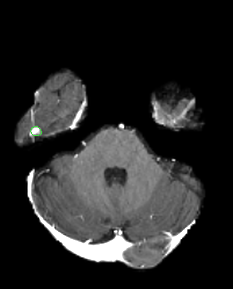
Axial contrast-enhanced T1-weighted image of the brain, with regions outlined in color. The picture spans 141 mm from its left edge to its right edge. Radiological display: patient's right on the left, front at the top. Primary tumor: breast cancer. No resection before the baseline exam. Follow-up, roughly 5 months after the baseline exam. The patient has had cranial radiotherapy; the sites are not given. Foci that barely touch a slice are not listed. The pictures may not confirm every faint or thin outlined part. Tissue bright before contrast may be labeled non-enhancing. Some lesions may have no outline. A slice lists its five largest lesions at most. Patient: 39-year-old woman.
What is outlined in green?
There is an enhancing nodule in the right temporal lobe, measuring 6 × 5 mm.